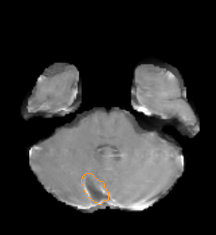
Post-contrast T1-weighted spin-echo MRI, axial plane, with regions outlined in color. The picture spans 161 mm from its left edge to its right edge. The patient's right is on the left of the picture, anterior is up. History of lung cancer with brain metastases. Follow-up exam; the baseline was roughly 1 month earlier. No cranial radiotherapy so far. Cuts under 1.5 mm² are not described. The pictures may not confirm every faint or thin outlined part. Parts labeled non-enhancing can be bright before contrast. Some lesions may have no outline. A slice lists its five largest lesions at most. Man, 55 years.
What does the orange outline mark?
Postoperative cavity in the right cerebellar hemisphere, 26 × 16 mm.